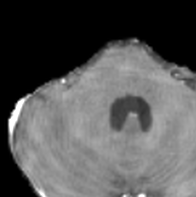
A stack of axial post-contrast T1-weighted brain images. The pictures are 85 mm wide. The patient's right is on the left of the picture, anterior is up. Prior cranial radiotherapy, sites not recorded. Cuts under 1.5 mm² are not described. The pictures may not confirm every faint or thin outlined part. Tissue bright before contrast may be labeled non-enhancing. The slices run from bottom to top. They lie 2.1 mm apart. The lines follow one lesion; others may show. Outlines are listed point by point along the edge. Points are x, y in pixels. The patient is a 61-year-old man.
Slice 1: the lesion has no outline here.
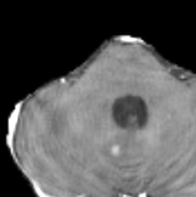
Slice 2: 7 × 6 mm, faint, outline 115,143 118,143 121,147 120,158 114,158 109,154 109,149.
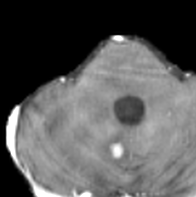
Slice 3: 8 × 7 mm, outline 120,142 124,147 124,157 114,159 109,144.
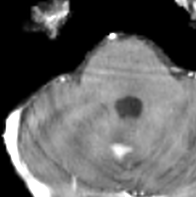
Slice 4: 10 × 8 mm, outline 110,143 123,143 125,146 131,146 132,152 128,153 123,161 119,161 113,158 112,151 109,149.
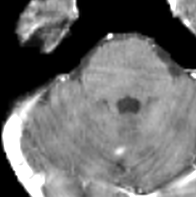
Slice 5: 6 × 5 mm, outline 120,146 124,146 126,151 120,158 115,158 112,149.
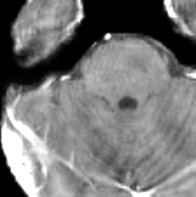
Slice 6: the lesion has no outline here.
There is a metastasis in the right medial cerebellum. Overall size: 10 × 8 mm axially, 9 mm craniocaudally; volume 0.26 mL.